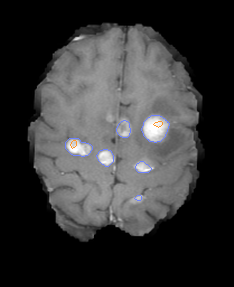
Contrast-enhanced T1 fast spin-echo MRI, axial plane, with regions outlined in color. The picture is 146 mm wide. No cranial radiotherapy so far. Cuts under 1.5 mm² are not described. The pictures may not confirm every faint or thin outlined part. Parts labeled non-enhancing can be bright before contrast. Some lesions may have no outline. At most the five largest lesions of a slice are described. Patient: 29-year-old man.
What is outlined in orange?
The non-enhancing core, 5 × 3 mm.
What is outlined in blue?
An enhancing lesion in the right frontal lobe measures 17 × 10 mm. A small part of it does not enhance. A metastasis, 11 × 10 mm, lies in the right frontal lobe. In the left frontal lobe there is a metastasis, 10 × 9 mm. A metastatic lesion in the left frontal lobe measures 10 × 7 mm. In the left frontal lobe there is a metastatic lesion, 18 × 17 mm. It is partly non-enhancing.